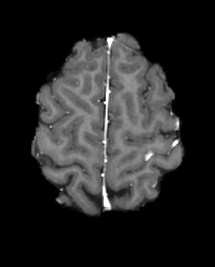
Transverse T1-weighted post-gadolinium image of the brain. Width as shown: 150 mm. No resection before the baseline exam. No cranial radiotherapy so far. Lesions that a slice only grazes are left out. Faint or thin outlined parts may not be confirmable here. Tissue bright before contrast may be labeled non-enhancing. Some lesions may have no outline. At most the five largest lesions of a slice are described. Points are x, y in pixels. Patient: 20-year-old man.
An enhancing metastasis in the left frontoparietal region measures 9 × 5 mm. In the picture: (147, 156).